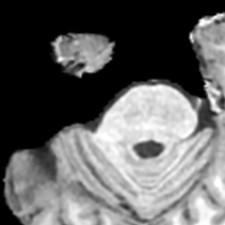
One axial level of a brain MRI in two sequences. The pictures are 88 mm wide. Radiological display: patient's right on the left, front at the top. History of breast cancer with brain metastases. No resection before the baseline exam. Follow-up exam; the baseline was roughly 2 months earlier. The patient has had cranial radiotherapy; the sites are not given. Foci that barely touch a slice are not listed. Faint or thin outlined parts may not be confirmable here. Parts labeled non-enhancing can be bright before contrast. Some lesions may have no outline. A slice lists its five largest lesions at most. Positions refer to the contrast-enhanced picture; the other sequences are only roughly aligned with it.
Pre-contrast T1-weighted image.
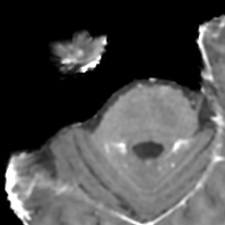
Post-contrast T1-weighted image.
- In the right cerebellar hemisphere there is an enhancing metastasis, 9 × 7 mm.
- An enhancing metastasis in the left posterior fossa measures 12 × 5 mm in two parts.